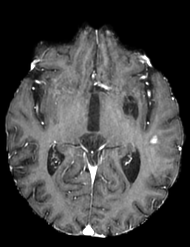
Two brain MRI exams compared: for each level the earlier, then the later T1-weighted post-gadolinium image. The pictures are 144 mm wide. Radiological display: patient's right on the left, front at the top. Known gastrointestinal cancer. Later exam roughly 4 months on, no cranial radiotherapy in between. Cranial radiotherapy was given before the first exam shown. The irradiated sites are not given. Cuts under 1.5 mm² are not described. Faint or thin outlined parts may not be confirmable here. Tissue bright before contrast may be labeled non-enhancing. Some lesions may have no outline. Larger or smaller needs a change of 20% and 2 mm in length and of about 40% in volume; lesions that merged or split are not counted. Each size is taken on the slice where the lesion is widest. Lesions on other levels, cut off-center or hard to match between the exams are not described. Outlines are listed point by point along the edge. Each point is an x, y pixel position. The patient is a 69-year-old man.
Level 1, earlier: lesion in the left temporal lobe, 8 mm.
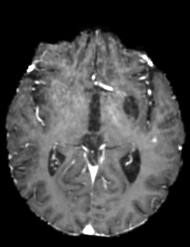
Level 1, later: the lesion in the left temporal lobe measures 8 mm, previously 8 mm (volume 0.13 to 0.07 mL).
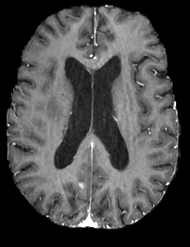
Level 2, earlier: lesion in the right parietal lobe, 7 mm, outline 78,182 84,182 85,184 84,190 79,188.
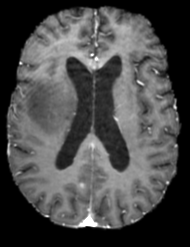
Level 2, later: the lesion in the right parietal lobe measures 6 mm, previously 7 mm (volume 0.09 to 0.05 mL), outline 82,181 86,183 86,187 83,189 79,185.
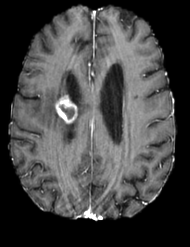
Level 3, earlier: lesion in the right cerebral hemisphere, 23 mm.
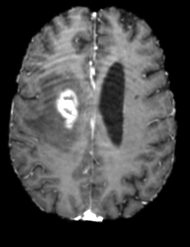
Level 3, later: the lesion in the right cerebral hemisphere has grown from 23 to 33 mm (volume 4.1 to 6.1 mL).
- Among the lesions described: one larger.